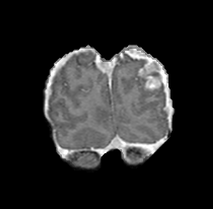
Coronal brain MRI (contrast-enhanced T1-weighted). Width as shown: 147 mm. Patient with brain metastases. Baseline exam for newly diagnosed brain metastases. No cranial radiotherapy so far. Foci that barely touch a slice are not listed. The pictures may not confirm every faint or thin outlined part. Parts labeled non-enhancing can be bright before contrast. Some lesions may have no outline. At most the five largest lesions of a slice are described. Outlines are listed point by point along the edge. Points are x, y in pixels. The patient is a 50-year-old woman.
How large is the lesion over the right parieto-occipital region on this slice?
About 59 mm long and up to 6 mm thick.
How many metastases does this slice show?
Two: 59 mm long and up to 6 mm thick over the right parieto-occipital region and 65 mm long and up to 9 mm thick over the left cerebral hemisphere.